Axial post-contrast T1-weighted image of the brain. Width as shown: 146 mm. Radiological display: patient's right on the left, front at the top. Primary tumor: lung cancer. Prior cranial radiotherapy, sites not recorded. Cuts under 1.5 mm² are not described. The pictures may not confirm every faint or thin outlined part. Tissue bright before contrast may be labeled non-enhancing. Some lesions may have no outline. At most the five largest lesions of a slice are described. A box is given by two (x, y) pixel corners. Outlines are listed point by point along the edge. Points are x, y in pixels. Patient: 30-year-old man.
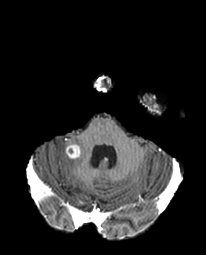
Two lesions are outlined on this slice. In the right cerebellar hemisphere there is a metastasis, 12 × 11 mm. It has a non-enhancing center. Position: outline (69, 145) (78, 145) (81, 148) (81, 155) (77, 159) (70, 159) (65, 154) (65, 149). A metastasis near the tentorium on the right measures 3 mm. Location in the picture: box (80, 201)-(84, 204).